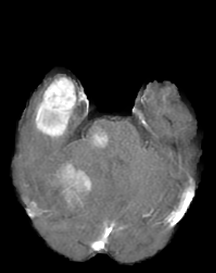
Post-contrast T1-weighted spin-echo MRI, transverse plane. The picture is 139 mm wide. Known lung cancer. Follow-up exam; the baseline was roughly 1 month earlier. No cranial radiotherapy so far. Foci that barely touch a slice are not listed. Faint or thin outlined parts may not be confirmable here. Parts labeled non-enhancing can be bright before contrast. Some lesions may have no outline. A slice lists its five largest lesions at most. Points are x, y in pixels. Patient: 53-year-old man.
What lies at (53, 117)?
A metastasis in the right temporal lobe measures 39 × 22 mm. It has a part labeled non-enhancing.
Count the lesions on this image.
Three: 39 × 22 mm in the right temporal lobe, 32 × 26 mm in the right posterior fossa and 13 × 11 mm in the right side of the brainstem.